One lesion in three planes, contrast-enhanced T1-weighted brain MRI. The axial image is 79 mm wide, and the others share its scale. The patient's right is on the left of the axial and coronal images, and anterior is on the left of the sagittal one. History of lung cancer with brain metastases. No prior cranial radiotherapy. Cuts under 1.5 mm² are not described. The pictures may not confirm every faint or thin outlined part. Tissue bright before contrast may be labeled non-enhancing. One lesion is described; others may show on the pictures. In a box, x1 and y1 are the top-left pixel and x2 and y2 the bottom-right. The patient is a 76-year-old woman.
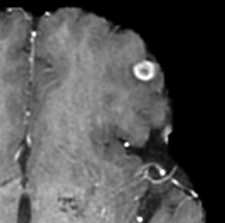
Axial: 9 × 8 mm, box x1=134 y1=60 x2=156 y2=82.
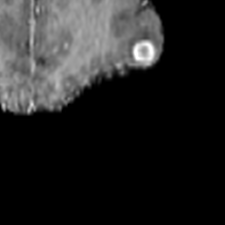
Coronal: 10 × 9 mm, box x1=134 y1=39 x2=156 y2=66.
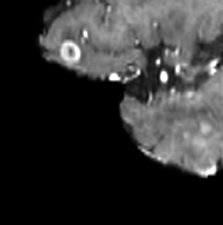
Sagittal: 10 × 8 mm, box x1=59 y1=39 x2=82 y2=66.
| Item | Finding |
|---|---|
| Lesion | enhancing lesion in the left frontal lobe |
| Size | 9 × 8 mm axial, 9 mm high, 0.29 mL |
| Non-enhancing core | 6% |